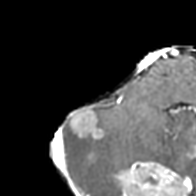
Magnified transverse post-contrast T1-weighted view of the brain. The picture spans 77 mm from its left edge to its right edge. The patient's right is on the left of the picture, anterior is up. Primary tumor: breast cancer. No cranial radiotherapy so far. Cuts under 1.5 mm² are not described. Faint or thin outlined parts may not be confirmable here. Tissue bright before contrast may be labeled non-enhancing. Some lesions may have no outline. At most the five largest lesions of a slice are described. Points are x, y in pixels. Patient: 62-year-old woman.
An enhancing lesion, 15 × 13 mm, lies in the right posterior fossa. Location in the picture: (83, 122). In the right cerebellar hemisphere there is a metastasis, 31 × 16 mm in the part shown. A small part of it does not enhance. Location in the picture: (144, 178). An enhancing nodule in the left medial cerebellum measures 6 × 3 mm in the part shown. Position: (192, 154).